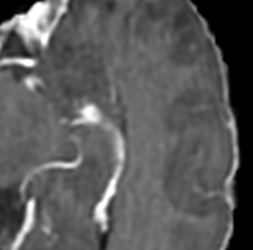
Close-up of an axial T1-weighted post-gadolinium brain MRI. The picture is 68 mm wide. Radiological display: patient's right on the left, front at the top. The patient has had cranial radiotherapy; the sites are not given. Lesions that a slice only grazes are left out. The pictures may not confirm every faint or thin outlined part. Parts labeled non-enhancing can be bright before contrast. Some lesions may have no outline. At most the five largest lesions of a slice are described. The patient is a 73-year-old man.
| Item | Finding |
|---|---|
| Lesion 1 | metastasis in the left cerebral hemisphere, 8 × 6 mm |